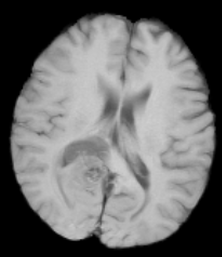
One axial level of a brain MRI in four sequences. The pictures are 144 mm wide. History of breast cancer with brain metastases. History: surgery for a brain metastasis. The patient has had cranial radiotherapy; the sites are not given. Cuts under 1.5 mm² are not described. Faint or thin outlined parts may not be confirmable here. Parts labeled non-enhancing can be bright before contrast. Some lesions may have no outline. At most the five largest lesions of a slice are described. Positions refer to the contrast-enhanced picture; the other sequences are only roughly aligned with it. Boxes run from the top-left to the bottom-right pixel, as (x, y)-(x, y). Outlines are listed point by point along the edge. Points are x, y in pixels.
Pre-contrast T1-weighted image.
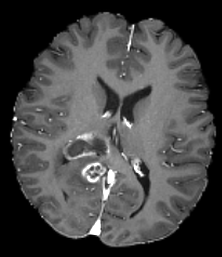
Post-contrast T1-weighted image.
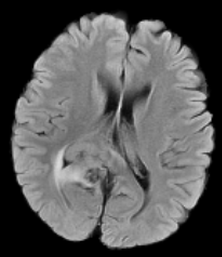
T2 FLAIR image.
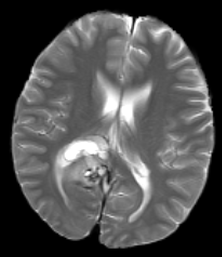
T2-weighted image.
A resection cavity of 25 × 16 mm lies in the right cerebral hemisphere. Position: parts at box (68, 138)-(106, 157) and box (86, 166)-(101, 179). A resection cavity of 11 × 5 mm lies in the right cerebral hemisphere. T2/FLAIR-bright signal of 37 × 24 mm, edema or treatment change, borders it. Position: box (80, 157)-(97, 165). In the right cerebral hemisphere there is enhancement along the surgical cavity, 33 mm long and up to 6 mm thick. It touches the same patch of bright signal. Position: outline (84, 133) (102, 134) (104, 137) (109, 138) (111, 145) (111, 156) (102, 163) (106, 168) (105, 174) (100, 180) (94, 183) (88, 182) (85, 177) (81, 176) (81, 168) (87, 163) (94, 162) (95, 159) (92, 157) (84, 157) (83, 159) (68, 160) (63, 155) (63, 149) (69, 141) (74, 141) (77, 135), leaving out outline (95, 138) (105, 142) (106, 154) (104, 156) (98, 156) (96, 152) (88, 150) (72, 157) (68, 154) (69, 146) (75, 141) (85, 141) (89, 144) (92, 144) and outline (90, 167) (100, 167) (101, 169) (101, 171) (98, 171) (97, 172) (98, 176) (96, 176) (93, 179) (93, 178) (91, 177) (89, 174) (87, 174) (87, 170) (88, 170).